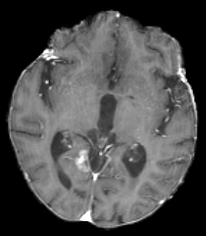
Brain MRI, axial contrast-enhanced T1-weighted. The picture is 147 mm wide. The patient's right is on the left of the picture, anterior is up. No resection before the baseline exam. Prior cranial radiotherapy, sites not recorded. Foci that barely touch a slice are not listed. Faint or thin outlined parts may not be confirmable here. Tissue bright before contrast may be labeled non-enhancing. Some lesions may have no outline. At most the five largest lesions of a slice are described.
Findings: In the right parieto-occipital region there is a metastasis, 16 × 13 mm.
Impression: Enhancing metastasis in the right parieto-occipital region.